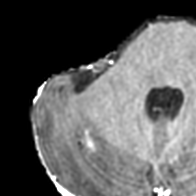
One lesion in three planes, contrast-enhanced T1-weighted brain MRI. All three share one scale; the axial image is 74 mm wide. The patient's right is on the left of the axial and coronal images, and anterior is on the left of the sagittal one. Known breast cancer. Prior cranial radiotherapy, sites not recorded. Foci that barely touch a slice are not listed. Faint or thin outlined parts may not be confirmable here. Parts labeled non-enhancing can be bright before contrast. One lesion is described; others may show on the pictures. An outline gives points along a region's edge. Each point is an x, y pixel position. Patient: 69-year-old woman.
Axial: 9 × 4 mm, outline (84, 130) (89, 131) (95, 142) (97, 149) (94, 152) (83, 145).
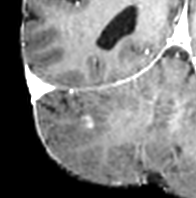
Coronal: 6 × 5 mm, outline (86, 113) (90, 113) (96, 122) (94, 128) (84, 127) (82, 117).
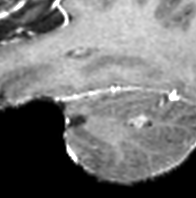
Sagittal: 8 × 6 mm, outline (140, 113) (144, 113) (149, 118) (149, 121) (142, 128) (136, 128) (129, 120) (137, 116).
Findings: There is a metastatic lesion in the right cerebellar hemisphere. It measures 9 × 4 mm in the axial plane and 6 mm in total height, with a volume of 0.09 mL.